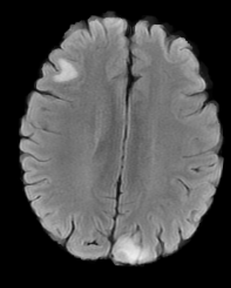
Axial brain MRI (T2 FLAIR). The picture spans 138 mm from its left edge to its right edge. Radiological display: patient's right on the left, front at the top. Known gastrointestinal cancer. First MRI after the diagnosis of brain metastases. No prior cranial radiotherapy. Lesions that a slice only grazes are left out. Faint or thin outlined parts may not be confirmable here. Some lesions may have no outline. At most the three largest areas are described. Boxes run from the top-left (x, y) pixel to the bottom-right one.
- Edema of 24 × 16 mm surrounds a 9 × 9 mm lesion in the paramedian parieto-occipital region. Extent of the bright signal: box (114, 236) to (151, 264).
- An area of bright signal 16 × 16 mm across, in keeping with edema, touches no outlined lesion on this slice. Extent of the bright signal: box (52, 57) to (79, 83).